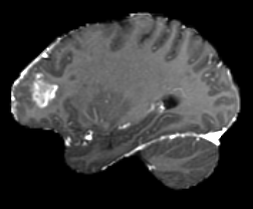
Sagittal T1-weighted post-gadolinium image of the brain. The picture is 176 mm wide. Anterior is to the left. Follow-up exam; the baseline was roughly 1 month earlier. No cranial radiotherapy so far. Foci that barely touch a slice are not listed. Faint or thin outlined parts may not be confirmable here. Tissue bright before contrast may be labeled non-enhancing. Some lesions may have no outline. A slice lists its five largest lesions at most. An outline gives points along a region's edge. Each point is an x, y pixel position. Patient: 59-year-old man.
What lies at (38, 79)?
In the right frontal lobe there is enhancing tissue at the cavity margin, 26 mm long and up to 7 mm thick.
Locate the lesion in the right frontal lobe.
Outline (37, 72) (41, 72) (43, 74) (43, 77) (47, 81) (51, 82) (52, 84) (58, 85) (58, 89) (55, 93) (55, 99) (48, 104) (48, 107) (46, 109) (39, 109) (35, 105) (35, 102) (38, 102) (39, 104) (42, 104) (48, 98) (50, 98) (54, 94) (53, 94) (54, 88) (48, 84) (45, 85) (40, 84) (34, 90) (33, 94) (34, 102) (31, 101) (30, 88) (33, 83) (34, 74) (36, 74).